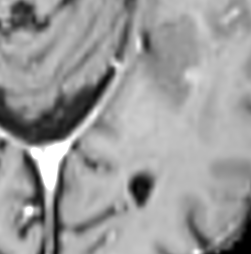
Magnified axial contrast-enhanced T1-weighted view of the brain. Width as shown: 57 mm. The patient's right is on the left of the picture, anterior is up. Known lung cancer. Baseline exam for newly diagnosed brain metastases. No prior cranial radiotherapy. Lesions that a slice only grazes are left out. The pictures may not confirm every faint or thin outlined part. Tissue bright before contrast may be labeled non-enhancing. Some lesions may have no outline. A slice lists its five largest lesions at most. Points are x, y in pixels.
- A poorly enhancing lesion, 6 × 5 mm, lies in the left temporal lobe. In the picture: (191, 75).